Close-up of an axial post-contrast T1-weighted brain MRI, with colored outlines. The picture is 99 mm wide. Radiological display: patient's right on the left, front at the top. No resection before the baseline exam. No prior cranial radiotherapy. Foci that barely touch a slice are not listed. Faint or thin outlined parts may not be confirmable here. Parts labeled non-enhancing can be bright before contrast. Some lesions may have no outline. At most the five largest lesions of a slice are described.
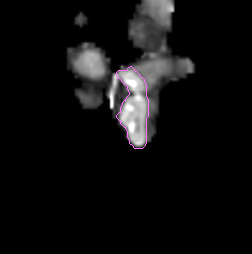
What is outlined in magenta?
In the left frontoparietal region there is an enhancing mass, 32 × 14 mm.